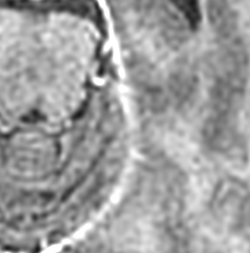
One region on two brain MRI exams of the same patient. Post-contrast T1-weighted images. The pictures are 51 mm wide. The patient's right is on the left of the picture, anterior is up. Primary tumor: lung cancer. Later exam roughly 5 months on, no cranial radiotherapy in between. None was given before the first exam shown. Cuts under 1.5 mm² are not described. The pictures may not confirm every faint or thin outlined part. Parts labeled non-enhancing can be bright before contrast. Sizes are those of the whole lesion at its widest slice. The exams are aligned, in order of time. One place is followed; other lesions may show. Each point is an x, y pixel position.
First exam: no lesion outlined at this place.
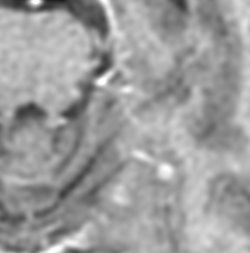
Second exam: 4 mm, 0.02 mL, (165, 171).
Findings: The images follow a metastasis near the tentorium on the left. On the second exam, it is new, measuring 4 mm.
Impression: New lesion near the tentorium on the left.